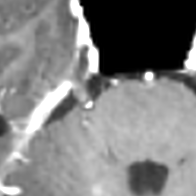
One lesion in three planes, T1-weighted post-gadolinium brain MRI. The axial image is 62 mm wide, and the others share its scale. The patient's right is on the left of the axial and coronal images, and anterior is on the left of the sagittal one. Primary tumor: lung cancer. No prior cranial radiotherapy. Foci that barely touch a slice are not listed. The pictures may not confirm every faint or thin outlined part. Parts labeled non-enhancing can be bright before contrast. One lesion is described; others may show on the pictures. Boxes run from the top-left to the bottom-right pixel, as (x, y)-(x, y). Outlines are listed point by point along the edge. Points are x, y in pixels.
Axial: 6 × 5 mm, faint, outline (80, 86) (86, 89) (88, 96) (84, 102) (77, 101) (77, 97) (71, 91).
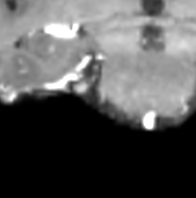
Coronal: 4 mm, box (74, 81)-(87, 93).
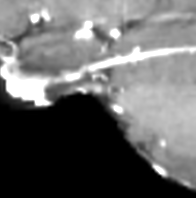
Sagittal: 5 × 4 mm, outline (94, 81) (100, 81) (102, 84) (102, 90) (100, 93) (96, 93) (92, 89) (86, 87) (86, 84).
{"lesion": "enhancing metastasis on the right", "size": "6 × 5 mm axial, 4 mm high, 0.04 mL"}